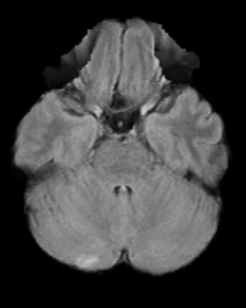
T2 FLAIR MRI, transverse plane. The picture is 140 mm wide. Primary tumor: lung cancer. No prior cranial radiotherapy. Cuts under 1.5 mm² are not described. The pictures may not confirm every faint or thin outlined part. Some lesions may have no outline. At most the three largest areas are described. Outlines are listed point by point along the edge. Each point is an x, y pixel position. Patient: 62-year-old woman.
A lesion of 2 mm in the right cerebellar hemisphere has surrounding bright signal, in keeping with edema, over 13 × 9 mm. Extent of the bright signal: outline (79, 254) (94, 255) (98, 258) (98, 262) (93, 263) (90, 267) (87, 268) (79, 267) (77, 264) (75, 264) (75, 259).